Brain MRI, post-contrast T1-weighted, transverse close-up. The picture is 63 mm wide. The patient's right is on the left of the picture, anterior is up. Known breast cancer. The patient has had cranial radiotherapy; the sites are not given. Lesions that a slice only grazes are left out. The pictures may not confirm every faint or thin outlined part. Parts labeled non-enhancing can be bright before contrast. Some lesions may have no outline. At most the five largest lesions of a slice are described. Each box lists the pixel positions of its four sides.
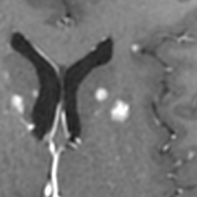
- A lesion in the right deep gray matter measures 3 mm. It barely stands out from the surrounding brain here. Position: box left=4, top=72, right=8, bottom=81.
- In the right deep gray matter there is an enhancing nodule, 7 × 5 mm. In the picture: box left=10, top=94, right=24, bottom=114.
- An enhancing metastasis in the left deep gray matter measures 5 × 5 mm. Location in the picture: box left=94, top=87, right=109, bottom=101.
- There is an enhancing lesion in the left deep gray matter, measuring 8 × 7 mm. Position: box left=110, top=99, right=132, bottom=123.
- An enhancing nodule, 2 mm, lies in the left frontoparietal region. Location in the picture: box left=189, top=152, right=193, bottom=158.